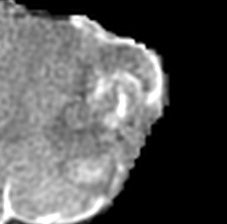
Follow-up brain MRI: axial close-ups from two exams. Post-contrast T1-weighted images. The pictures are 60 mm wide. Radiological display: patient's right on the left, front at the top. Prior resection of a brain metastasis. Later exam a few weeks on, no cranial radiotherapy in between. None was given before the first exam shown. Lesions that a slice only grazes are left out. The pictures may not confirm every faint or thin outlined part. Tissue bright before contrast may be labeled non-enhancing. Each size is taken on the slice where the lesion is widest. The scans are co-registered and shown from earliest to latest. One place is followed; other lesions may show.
First exam: 24 × 13 mm, 0.56 mL.
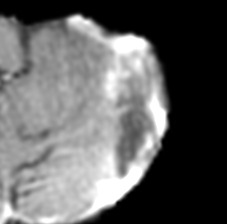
Second exam: 16 × 10 mm, 0.52 mL.
Enhancement along the surgical cavity in the left cerebellar hemisphere is followed. On the second exam, it measures 16 mm against 24 mm before (volume 0.56 to 0.52 mL).